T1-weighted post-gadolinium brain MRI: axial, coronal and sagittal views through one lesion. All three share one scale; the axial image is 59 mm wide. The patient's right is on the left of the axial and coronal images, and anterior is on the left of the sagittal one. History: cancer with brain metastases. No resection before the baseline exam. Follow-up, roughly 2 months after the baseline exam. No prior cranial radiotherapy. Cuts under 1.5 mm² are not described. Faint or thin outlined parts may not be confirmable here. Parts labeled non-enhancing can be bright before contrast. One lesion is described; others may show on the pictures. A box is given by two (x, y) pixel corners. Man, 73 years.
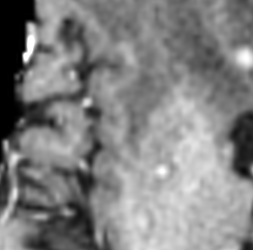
Axial: 6 × 4 mm, faint, box (170, 99)-(195, 116).
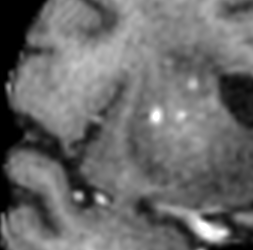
Coronal: 7 × 6 mm, faint, box (170, 110)-(194, 137).
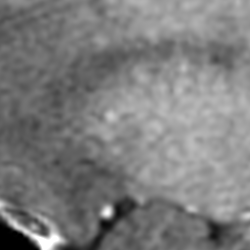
Sagittal: 10 × 4 mm, faint, box (101, 101)-(127, 139).
There is an enhancing nodule in the right deep gray matter. It measures 6 × 4 mm in the axial plane and 9 mm in total height, with a volume of 0.09 mL.